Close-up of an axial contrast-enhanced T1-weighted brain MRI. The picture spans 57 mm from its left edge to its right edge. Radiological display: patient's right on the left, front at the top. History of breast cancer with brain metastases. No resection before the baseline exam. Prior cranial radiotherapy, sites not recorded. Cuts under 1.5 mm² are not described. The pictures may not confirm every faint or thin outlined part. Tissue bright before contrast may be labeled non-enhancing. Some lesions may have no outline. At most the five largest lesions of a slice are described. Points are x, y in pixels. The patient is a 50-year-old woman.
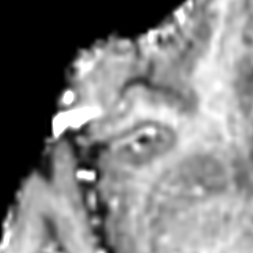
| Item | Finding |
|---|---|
| Lesion 1 | lesion in the right deep gray matter, 4 mm, faint; (196, 189) |